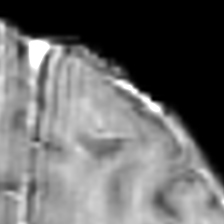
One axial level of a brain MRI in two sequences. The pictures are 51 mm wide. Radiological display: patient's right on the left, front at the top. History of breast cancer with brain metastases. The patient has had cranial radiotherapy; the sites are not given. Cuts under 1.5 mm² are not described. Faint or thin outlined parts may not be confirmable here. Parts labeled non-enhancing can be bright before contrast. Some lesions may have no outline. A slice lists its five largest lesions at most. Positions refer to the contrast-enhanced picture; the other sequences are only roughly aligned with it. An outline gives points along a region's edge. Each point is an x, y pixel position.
Post-contrast T1-weighted image.
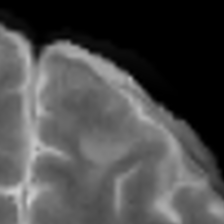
T2-weighted image.
There is a lesion in the left frontal lobe, measuring 9 × 5 mm. Its enhancement is faint at this level. Bright T2/FLAIR signal (edema or treatment change) of 10 × 10 mm is outlined beside it. Location in the picture: outline 93,111 97,111 99,115 107,121 108,128 110,130 113,132 121,132 123,137 120,139 93,138 92,132 99,132 102,130 95,123 92,122.